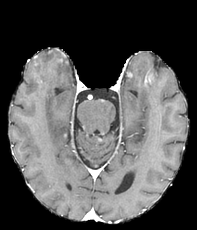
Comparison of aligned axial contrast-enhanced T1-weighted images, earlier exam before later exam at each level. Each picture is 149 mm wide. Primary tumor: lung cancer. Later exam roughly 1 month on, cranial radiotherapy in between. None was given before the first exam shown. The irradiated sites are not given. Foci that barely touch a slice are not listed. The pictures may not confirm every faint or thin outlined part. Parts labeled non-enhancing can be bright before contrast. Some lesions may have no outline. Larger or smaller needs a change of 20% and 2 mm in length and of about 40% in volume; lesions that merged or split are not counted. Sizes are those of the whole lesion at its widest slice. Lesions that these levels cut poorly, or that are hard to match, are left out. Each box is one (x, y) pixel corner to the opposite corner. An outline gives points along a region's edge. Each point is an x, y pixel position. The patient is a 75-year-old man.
Level 1, earlier: lesion over the right temporal region, 14 mm, parts at outline 53,49 53,51 52,51 51,52 51,53 48,53 49,51 50,51 and box (55, 48) to (59, 51) and box (61, 52) to (66, 57); lesion near the midline, 5 mm, box (97, 137) to (103, 142); lesion in the right posterior fossa, 5 mm, box (82, 125) to (85, 130); lesion in the right temporal lobe, 2 mm, box (64, 134) to (67, 137); lesion in the brainstem, 2 mm, box (102, 100) to (104, 102).
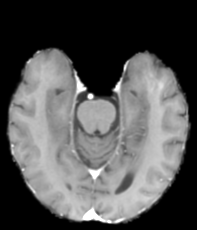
Level 1, later: the lesion over the right temporal region is not outlined any more (14 mm before); the lesion near the midline is not outlined any more (5 mm before); the lesion in the right posterior fossa is not outlined any more (5 mm before); the lesion in the right temporal lobe is not outlined any more (2 mm before); the lesion in the brainstem is no longer outlined (previously 2 mm).
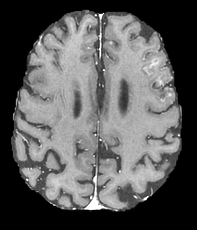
Level 2, earlier: lesion in the left frontal lobe, 14 mm, parts at box (158, 76) to (164, 85) and box (163, 68) to (165, 70); lesion in the left frontal lobe, 4 mm, faint, box (159, 98) to (165, 102); lesion in the left frontal lobe, 3 mm, box (168, 93) to (171, 96); lesion in the left frontal lobe, 3 mm, box (109, 42) to (113, 44).
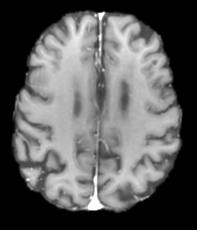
Level 2, later: the lesion in the left frontal lobe is no longer outlined (previously 14 mm); the lesion in the left frontal lobe is not outlined any more (4 mm before); the lesion in the left frontal lobe is no longer outlined (previously 3 mm); the lesion in the left frontal lobe has no outline now; it measured 3 mm.
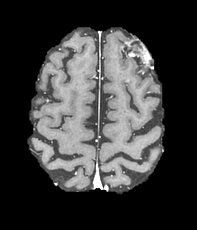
Level 3, earlier: lesion in the left frontal lobe, 30 mm, parts at box (125, 42) to (130, 46) and box (129, 51) to (136, 57) and box (139, 46) to (151, 64); lesion in the left frontal lobe, 4 mm, faint, box (126, 79) to (130, 82).
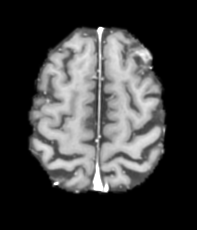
Level 3, later: the lesion in the left frontal lobe is smaller: 15 mm, previously 30 mm, outline 145,50 152,56 152,59 150,59 147,55 145,57 145,59 143,57 140,56 140,55 137,52 141,54 142,53 144,53 145,52; the lesion in the left frontal lobe has no outline now; it measured 4 mm.
Among the lesions described: one smaller and ten no longer outlined.